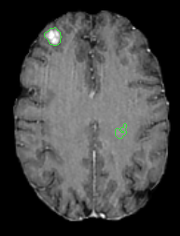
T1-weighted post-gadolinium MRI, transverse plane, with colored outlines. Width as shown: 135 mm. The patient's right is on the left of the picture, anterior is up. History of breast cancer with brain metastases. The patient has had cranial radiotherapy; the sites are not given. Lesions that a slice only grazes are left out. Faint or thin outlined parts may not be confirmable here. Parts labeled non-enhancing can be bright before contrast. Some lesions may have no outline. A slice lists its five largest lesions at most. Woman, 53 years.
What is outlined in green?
An enhancing lesion in the right frontal lobe measures 13 × 12 mm. A faint lesion in the left frontoparietal region measures 12 × 8 mm.